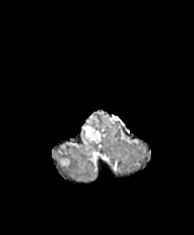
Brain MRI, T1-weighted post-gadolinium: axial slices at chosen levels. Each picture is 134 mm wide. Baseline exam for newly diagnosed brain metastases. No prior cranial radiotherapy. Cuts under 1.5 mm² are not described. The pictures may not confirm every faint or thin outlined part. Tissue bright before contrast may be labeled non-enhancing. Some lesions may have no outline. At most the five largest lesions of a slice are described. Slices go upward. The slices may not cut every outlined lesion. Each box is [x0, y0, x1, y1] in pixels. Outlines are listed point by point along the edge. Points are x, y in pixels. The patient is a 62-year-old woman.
Slice 1: Metastasis in the right cerebellar hemisphere, 9 × 8 mm; enhancing lesion in the right medial cerebellum, 16 × 10 mm.
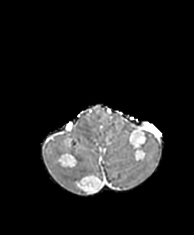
Slice 2: Poorly enhancing lesion in the right cerebellar hemisphere, 5 mm, box [47, 148, 51, 154]; enhancing metastasis in the right cerebellar hemisphere, 37 × 17 mm in two parts; metastatic lesion in the right cerebellar hemisphere, 11 × 7 mm in two parts; enhancing metastasis in the left cerebellar hemisphere, 23 × 12 mm in two parts.
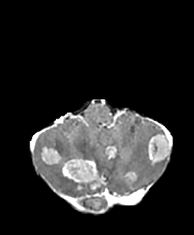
Slice 3: Metastasis in the right cerebellar hemisphere, 15 × 12 mm; metastasis in the right cerebellar hemisphere, 32 × 23 mm; enhancing lesion in the left medial cerebellum, 10 × 9 mm; enhancing metastasis near the tentorium on the left, 10 × 9 mm; enhancing lesion in the left cerebellar hemisphere, 22 × 17 mm.
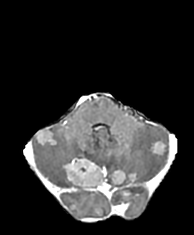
Slice 4: Enhancing lesion in the right posterior fossa, 17 × 12 mm; enhancing metastasis in the right cerebellar hemisphere, 32 × 22 mm; faint lesion near the midline, 7 × 5 mm, outline 96,208 101,208 103,210 104,213 102,216 98,216 96,214 95,212; enhancing lesion near the tentorium on the left, 21 × 18 mm in two parts; enhancing lesion in the left cerebellar hemisphere, 11 × 10 mm (seven outlined lesions in all).
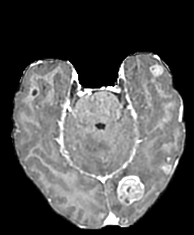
Slice 5: Metastasis in the right temporal lobe, 12 × 8 mm; enhancing lesion near the tentorium on the left, 23 × 21 mm; metastasis in the left occipital region, 6 × 6 mm; enhancing metastasis in the left temporal lobe, 11 × 9 mm; metastasis in the left temporo-occipital region, 7 × 6 mm (six outlined lesions in all).
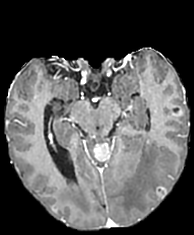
Slice 6: Enhancing nodule in the right parieto-occipital region, 6 × 5 mm; enhancing lesion in the posterior fossa, near the midline, 14 × 14 mm; enhancing metastasis in the left cerebral hemisphere, 3 mm; enhancing metastasis in the left occipital lobe, 10 × 9 mm; enhancing nodule in the left temporal lobe, 10 × 8 mm.
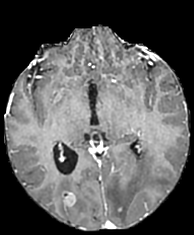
Slice 7: Metastatic lesion in the right parieto-occipital region, 12 × 10 mm; enhancing lesion in the left occipital lobe, 3 mm.
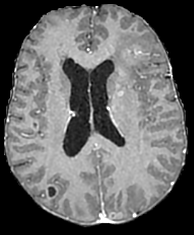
Slice 8: Poorly enhancing lesion in the right parietal lobe, 8 × 6 mm, outline 32,122 37,122 40,128 37,132 33,131 30,125; lesion in the right parietal lobe, 12 × 10 mm, outline 48,185 56,185 58,187 59,194 56,199 48,200 46,197 46,187; lesion in the left parieto-occipital region, 11 × 6 mm, outline 111,212 117,214 123,213 123,217 121,219 109,219 108,215; metastasis in the left subinsular region, 5 × 4 mm; metastatic lesion in the left frontal lobe, 5 mm (six outlined lesions in all).
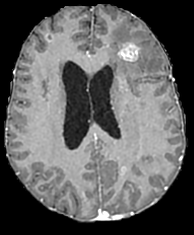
Slice 9: Enhancing nodule in the right frontal lobe, 8 × 7 mm; enhancing lesion in the left frontal lobe, 16 × 15 mm; faint lesion in the left parietal lobe, 6 × 4 mm, outline 122,167 127,168 127,172 123,175.
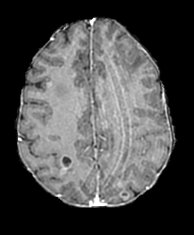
Slice 10: Poorly enhancing lesion in the right frontal lobe, 5 × 5 mm, outline 46,82 52,82 53,86 52,86 51,88 47,88; faint lesion in the right frontoparietal region, 15 × 10 mm, outline 63,154 71,155 73,157 73,164 63,175 60,174 60,157; poorly enhancing lesion in the left parietal lobe, 4 mm, box [119, 183, 122, 188]; enhancing nodule in the left parietal lobe, 8 × 6 mm.
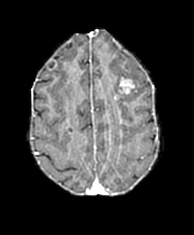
Slice 11: Enhancing metastasis in the right frontal lobe, 9 × 8 mm; lesion in the right frontal lobe, 6 × 5 mm, outline 68,126 73,127 74,130 72,134 66,132 66,127; metastasis in the left frontal lobe, 19 × 12 mm in two parts.
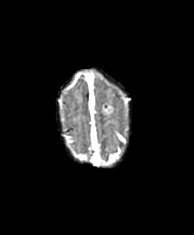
Slice 12: Metastasis in the left frontal lobe, 10 × 9 mm.
- Outlined metastases on these slices: 39.
- The largest by volume lies in the right cerebellar hemisphere and measures 37 × 17 mm.